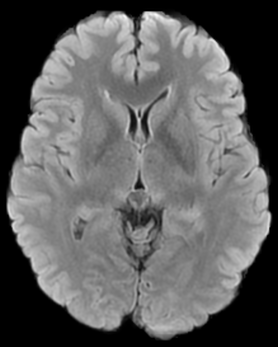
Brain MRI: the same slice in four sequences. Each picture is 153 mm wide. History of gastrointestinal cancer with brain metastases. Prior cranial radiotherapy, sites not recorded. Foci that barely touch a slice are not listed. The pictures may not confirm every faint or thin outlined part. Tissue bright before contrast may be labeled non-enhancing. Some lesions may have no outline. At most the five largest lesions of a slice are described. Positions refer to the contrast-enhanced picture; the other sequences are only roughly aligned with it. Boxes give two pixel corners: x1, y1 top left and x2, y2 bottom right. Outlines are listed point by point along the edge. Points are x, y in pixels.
FLAIR image.
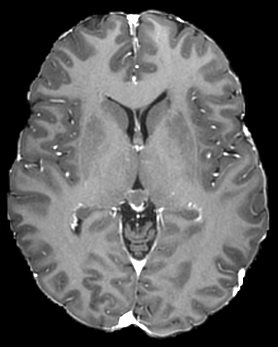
Contrast-enhanced T1-weighted image.
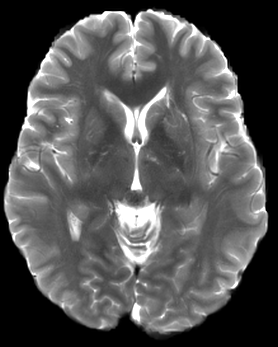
T2-weighted image.
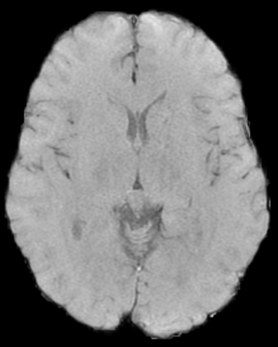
Unenhanced T1-weighted image.
Near the midline there is an enhancing metastasis, 14 × 12 mm in four parts. No surrounding edema is seen on this slice. In the picture: largest parts at outline 130,189 136,190 136,193 128,193 127,194 128,200 126,200 124,194 127,190 and outline 141,202 144,203 144,206 139,209 136,209 133,205 137,207 141,204 and box x1=140 y1=189 x2=149 y2=195.